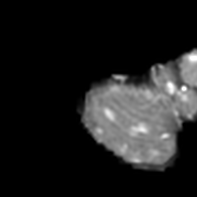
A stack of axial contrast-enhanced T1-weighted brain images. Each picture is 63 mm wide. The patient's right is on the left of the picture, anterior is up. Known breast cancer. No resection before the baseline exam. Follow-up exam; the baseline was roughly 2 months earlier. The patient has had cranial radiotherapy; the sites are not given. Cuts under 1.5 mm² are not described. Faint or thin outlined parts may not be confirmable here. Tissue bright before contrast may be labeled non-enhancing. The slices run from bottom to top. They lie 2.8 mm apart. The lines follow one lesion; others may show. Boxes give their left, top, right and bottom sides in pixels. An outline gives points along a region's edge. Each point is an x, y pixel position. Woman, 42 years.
Slice 1: the lesion has no outline here.
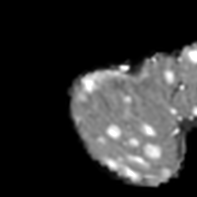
Slice 2: 8 × 5 mm, box left=79, top=83, right=100, bottom=101.
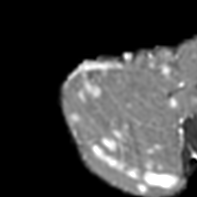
Slice 3: 8 × 7 mm, box left=77, top=79, right=101, bottom=101.
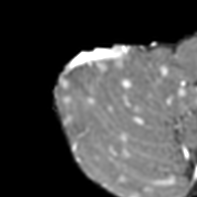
Slice 4: 10 mm from end to end in three parts, parts at box left=87, top=96, right=94, bottom=105 and box left=90, top=86, right=94, bottom=93 and box left=108, top=106, right=112, bottom=111.
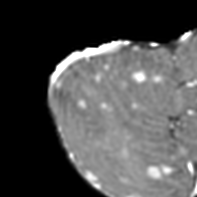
Slice 5: 13 mm from end to end in three parts, parts at box left=77, top=101, right=87, bottom=109 and box left=94, top=73, right=102, bottom=81 and box left=101, top=102, right=114, bottom=112.
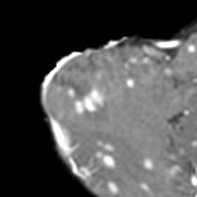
Slice 6: 29 mm from end to end in three parts, parts at box left=50, top=117, right=76, bottom=158 and box left=68, top=88, right=74, bottom=96 and box left=74, top=83, right=107, bottom=114.
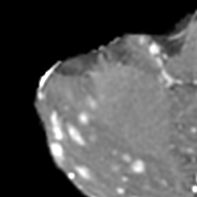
Slice 7: 32 mm from end to end in three parts, parts at outline (53, 112) (61, 119) (65, 131) (72, 125) (85, 140) (85, 145) (80, 146) (69, 138) (62, 144) (65, 151) (62, 165) (52, 157) (50, 148) (53, 141) (50, 117) and outline (100, 83) (107, 101) (97, 110) (89, 113) (90, 117) (85, 126) (80, 122) (79, 114) (87, 98) (98, 94) and box left=92, top=72, right=99, bottom=79.
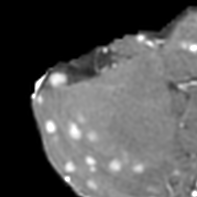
Slice 8: 26 mm from end to end in five parts, largest parts at box left=46, top=120, right=59, bottom=143 and box left=66, top=112, right=85, bottom=147 and box left=86, top=131, right=99, bottom=143.
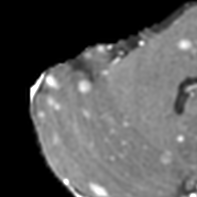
Slice 9: 23 mm from end to end in three parts, parts at box left=52, top=132, right=61, bottom=145 and box left=72, top=123, right=81, bottom=139 and box left=77, top=81, right=92, bottom=94.
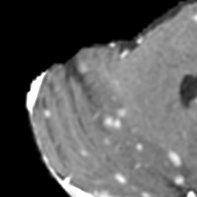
Slice 10: the lesion has no outline here.
- There is a plaque-like enhancing deposit over the right cerebellar hemisphere.
- It extends over 32 mm in the axial plane and 22 mm in height; volume 1.2 mL.